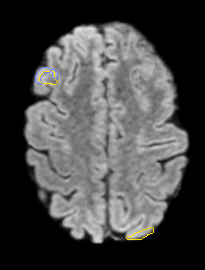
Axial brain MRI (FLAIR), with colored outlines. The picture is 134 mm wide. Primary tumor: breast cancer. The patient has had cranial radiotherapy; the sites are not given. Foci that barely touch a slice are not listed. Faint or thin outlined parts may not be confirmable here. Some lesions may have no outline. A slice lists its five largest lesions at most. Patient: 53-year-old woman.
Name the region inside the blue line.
Edema, covering 0.5 cm² of this slice.
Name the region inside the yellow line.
A metastasis in the right frontal lobe measures 12 × 9 mm. Over the left parieto-occipital region there is a lesion, 18 mm long and up to 5 mm thick.